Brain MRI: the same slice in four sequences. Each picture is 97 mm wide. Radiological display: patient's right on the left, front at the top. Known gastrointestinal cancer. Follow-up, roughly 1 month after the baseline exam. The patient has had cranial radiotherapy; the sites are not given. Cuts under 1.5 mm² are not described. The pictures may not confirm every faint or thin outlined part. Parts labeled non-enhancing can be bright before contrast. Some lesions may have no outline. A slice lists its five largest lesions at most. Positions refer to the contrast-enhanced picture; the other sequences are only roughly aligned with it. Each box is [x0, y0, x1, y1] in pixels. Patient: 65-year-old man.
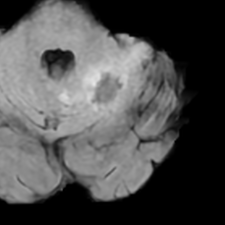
T2 FLAIR image.
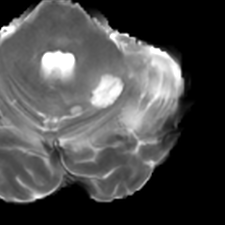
T2-weighted image.
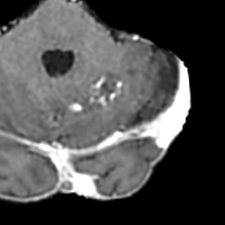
Post-contrast T1-weighted image.
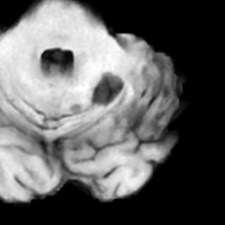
Pre-contrast T1-weighted image.
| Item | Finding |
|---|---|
| Cavity | in the left cerebellar hemisphere, 14 × 8 mm, edema 34 × 22 mm; box [95, 74, 118, 101] |
| Lesion 1 | enhancing tissue at the cavity margin in the left medial cerebellum, 7 × 5 mm, within the edema around the cavity; box [68, 103, 84, 113] |
| Lesion 2 | enhancement along the surgical cavity in the left posterior fossa, 17 mm long and up to 4 mm thick, within the edema around the cavity; box [89, 74, 123, 106] |